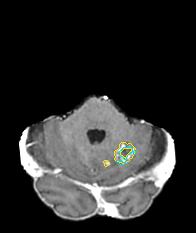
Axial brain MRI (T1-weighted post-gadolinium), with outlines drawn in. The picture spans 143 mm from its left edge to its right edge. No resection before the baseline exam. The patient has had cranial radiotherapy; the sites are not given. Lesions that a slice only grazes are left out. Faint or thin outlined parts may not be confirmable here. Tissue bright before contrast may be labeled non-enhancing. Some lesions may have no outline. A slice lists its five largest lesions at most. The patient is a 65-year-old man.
Yellow: tumor; cyan: surgical cavity.
- A resection cavity of 10 × 8 mm lies in the left cerebellar hemisphere.
- In the left medial cerebellum there is enhancing tissue at the cavity margin, 4 mm.
- There is enhancing tissue at the cavity margin in the left posterior fossa, measuring 17 mm long and up to 5 mm thick.